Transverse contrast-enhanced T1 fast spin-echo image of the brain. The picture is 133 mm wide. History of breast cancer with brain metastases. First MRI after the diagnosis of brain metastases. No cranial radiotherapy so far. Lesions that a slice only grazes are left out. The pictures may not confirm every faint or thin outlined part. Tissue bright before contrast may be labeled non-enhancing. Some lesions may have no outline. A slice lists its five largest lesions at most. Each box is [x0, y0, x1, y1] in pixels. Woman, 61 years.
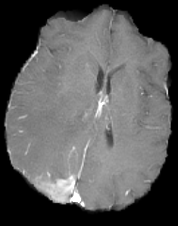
{"cavity": "in the right parieto-occipital region, 29 × 19 mm; box [37, 175, 75, 199]"}